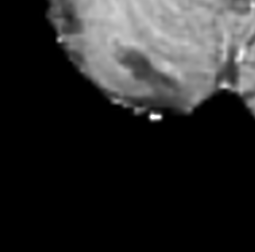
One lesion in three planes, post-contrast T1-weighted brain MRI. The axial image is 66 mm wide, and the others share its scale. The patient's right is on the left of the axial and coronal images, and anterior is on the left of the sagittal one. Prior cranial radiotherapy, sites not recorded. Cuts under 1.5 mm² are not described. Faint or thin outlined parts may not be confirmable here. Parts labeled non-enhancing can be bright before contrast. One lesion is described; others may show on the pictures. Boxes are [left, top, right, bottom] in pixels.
Axial: 5 × 3 mm, faint, box [115, 64, 132, 78].
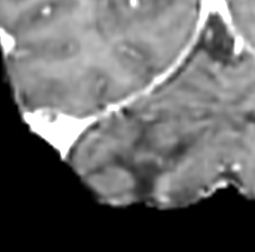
Coronal: 6 × 3 mm, faint, box [115, 167, 133, 183].
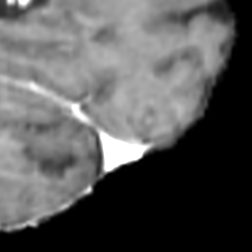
Sagittal: 4 mm, faint, box [64, 167, 78, 180].
There is enhancing tissue at the cavity margin in the right cerebellar hemisphere. It extends over 5 mm in the axial plane and 5 mm in height; volume 0.03 mL.